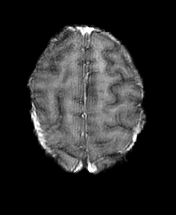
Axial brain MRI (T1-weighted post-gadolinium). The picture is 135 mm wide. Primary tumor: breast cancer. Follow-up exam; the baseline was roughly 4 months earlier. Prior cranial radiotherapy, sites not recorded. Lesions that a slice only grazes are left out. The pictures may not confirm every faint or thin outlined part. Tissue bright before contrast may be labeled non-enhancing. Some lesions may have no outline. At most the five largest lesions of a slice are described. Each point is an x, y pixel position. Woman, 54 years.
This slice shows two metastases. Over the right frontoparietal region there is a thin, surface-based enhancing metastasis, 41 mm long and up to 6 mm thick. Position: (41, 138). There is a sheet-like enhancing lesion over the left frontal region, measuring 54 mm long and up to 4 mm thick. Position: (122, 49).